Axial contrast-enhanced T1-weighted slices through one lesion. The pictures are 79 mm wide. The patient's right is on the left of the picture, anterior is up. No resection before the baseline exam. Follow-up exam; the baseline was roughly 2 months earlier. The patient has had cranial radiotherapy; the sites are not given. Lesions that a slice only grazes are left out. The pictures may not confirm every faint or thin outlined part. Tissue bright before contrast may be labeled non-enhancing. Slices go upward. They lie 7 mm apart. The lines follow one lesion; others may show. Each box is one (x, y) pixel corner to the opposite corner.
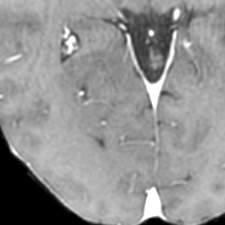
Slice 1: the lesion has no outline here.
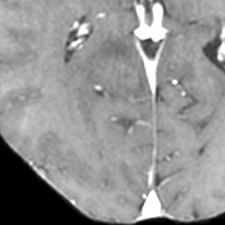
Slice 2: 9 × 6 mm, faint, box (114, 64) to (135, 83).
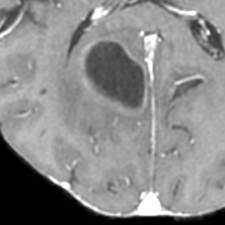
Slice 3: 32 × 23 mm, with a non-enhancing core, box (79, 37) to (148, 117).
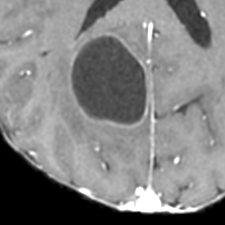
Slice 4: 38 × 29 mm, with a non-enhancing core, box (69, 29) to (152, 131).
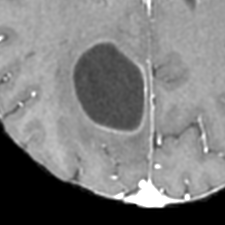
Slice 5: 37 × 28 mm, with a non-enhancing core, box (71, 37) to (150, 137).
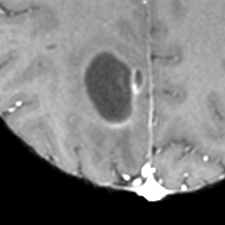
Slice 6: 32 × 25 mm, with a non-enhancing core, box (79, 45) to (146, 131).
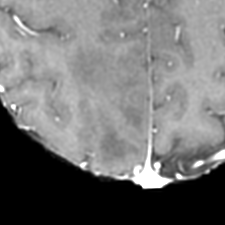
Slice 7: the lesion has no outline here.
Findings: The images show a largely non-enhancing lesion in the right parieto-occipital region. Overall size: 38 × 29 mm axially, 36 mm craniocaudally; volume 19 mL. The non-enhancing core makes up 65% of its volume.